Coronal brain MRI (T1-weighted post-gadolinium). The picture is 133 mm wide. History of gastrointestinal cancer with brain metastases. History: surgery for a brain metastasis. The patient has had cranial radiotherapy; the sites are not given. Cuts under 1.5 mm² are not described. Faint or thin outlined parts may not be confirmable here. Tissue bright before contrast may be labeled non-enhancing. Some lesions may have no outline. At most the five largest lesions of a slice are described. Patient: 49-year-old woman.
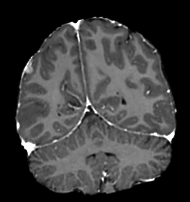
Findings: A metastasis, 8 × 7 mm, lies in the right parieto-occipital region.
Impression: Metastasis in the right parieto-occipital region.